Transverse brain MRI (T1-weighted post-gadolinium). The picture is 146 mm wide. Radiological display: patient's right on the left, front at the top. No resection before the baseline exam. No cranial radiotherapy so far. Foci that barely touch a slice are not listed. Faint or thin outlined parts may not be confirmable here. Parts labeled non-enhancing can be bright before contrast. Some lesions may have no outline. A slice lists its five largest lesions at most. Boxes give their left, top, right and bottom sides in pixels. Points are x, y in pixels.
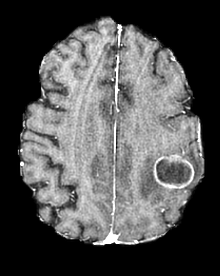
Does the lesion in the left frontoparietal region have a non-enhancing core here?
Yes, a non-enhancing core is outlined in it.
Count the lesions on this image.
One: 29 × 25 mm in the left frontoparietal region.
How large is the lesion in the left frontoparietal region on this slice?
About 29 × 25 mm.